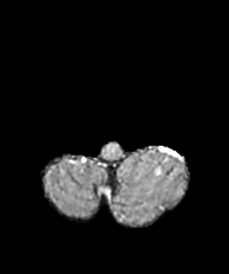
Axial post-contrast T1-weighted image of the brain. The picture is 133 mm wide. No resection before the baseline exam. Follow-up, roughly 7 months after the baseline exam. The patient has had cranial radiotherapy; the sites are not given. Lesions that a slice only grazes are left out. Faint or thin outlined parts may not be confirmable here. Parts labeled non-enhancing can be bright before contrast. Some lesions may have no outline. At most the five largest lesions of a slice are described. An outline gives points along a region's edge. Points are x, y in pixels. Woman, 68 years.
- There is a metastatic lesion in the left cerebellar hemisphere, measuring 7 × 4 mm. In the picture: outline 160,166 161,175 156,178 154,172 155,168.